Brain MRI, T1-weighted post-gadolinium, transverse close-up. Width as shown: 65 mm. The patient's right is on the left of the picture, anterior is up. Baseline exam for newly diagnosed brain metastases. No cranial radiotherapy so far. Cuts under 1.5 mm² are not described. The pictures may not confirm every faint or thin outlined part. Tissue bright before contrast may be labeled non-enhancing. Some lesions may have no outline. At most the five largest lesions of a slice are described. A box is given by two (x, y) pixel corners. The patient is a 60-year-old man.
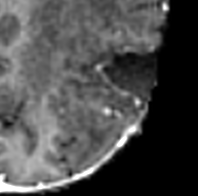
There is a surgical cavity in the left parietal lobe, 22 × 20 mm on this slice. Position: box (99, 46)-(161, 104).